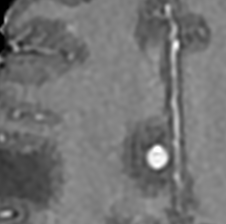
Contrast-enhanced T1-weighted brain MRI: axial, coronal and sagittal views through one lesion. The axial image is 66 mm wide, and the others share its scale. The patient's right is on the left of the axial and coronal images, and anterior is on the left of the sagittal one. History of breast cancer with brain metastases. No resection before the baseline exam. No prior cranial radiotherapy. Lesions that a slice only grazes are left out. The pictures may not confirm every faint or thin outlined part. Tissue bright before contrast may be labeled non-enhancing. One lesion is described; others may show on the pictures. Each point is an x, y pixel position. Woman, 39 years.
Axial: 8 × 7 mm, (157, 157).
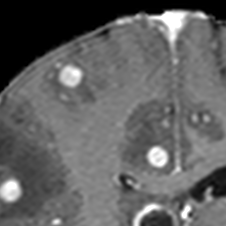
Coronal: 8 × 7 mm, (157, 156).
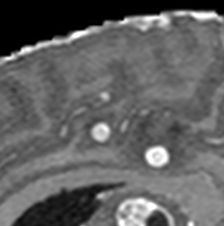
Sagittal: 8 × 8 mm, (157, 156).
There is an enhancing lesion in the right cerebral hemisphere. It measures 8 × 7 mm in the axial plane and 8 mm in total height, with a volume of 0.18 mL.